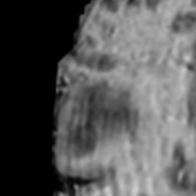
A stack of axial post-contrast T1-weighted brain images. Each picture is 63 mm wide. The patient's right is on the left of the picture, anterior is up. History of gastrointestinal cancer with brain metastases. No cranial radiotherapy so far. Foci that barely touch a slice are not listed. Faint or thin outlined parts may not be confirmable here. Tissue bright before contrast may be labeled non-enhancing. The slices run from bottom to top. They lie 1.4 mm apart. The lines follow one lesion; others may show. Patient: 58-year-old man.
Slice 1: the lesion has no outline here.
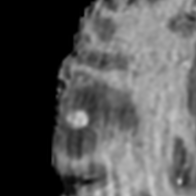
Slice 2: 9 × 7 mm.
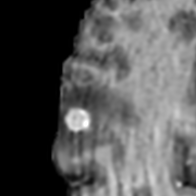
Slice 3: 9 × 8 mm.
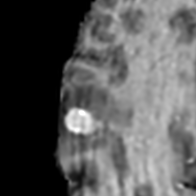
Slice 4: 11 × 9 mm.
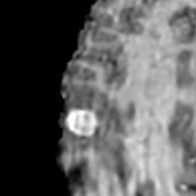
Slice 5: 11 × 10 mm, with a non-enhancing core.
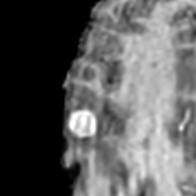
Slice 6: 11 × 10 mm.
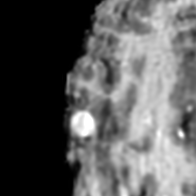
Slice 7: 9 × 9 mm.
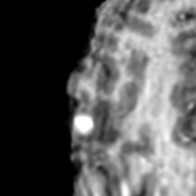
Slice 8: 8 × 7 mm.
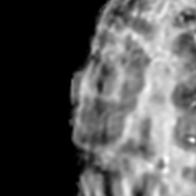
Slice 9: 4 mm.
The images show an enhancing metastasis in the right frontal lobe. It measures 11 × 10 mm in the axial plane and 11 mm in total height, with a volume of 0.58 mL. The non-enhancing core makes up 5% of its volume.